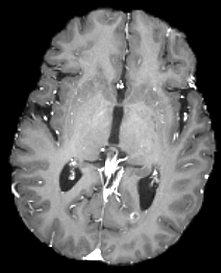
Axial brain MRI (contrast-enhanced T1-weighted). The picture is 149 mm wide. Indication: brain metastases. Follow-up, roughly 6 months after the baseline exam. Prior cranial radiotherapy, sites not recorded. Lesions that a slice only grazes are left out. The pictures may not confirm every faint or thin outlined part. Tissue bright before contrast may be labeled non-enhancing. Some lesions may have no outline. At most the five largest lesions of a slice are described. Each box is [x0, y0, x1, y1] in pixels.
An enhancing lesion in the left occipital lobe measures 8 × 7 mm. Its center does not enhance. Position: box [130, 212, 140, 223].